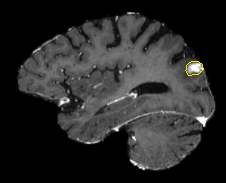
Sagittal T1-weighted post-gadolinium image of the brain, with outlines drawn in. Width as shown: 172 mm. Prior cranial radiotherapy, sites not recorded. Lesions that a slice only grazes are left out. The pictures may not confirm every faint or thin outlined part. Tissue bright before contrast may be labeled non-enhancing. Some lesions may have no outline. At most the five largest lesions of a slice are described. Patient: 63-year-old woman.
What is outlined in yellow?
There is an enhancing lesion in the left parieto-occipital region, measuring 13 × 11 mm.